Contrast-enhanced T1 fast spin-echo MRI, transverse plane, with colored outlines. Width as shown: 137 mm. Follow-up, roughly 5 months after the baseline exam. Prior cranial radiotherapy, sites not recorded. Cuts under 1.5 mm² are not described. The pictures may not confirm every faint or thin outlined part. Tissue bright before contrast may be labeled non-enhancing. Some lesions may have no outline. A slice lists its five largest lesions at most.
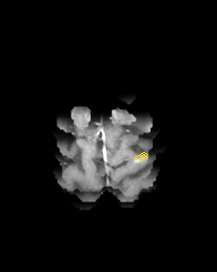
Yellow: tumor.
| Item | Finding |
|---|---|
| Lesion 1 | enhancing nodule in the left frontoparietal region, 8 × 4 mm in two parts |